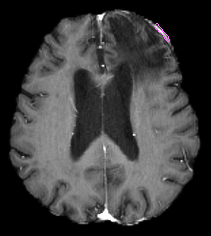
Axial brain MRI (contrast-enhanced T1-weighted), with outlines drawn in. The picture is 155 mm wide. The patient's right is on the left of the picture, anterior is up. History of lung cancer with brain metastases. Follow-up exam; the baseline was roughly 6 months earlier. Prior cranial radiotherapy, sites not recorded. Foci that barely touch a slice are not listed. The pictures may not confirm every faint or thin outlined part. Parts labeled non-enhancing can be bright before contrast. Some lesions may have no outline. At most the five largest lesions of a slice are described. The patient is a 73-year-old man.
Magenta: tumor.
Over the left frontal region there is a sheet-like enhancing lesion, 16 mm long and up to 3 mm thick.